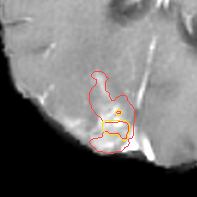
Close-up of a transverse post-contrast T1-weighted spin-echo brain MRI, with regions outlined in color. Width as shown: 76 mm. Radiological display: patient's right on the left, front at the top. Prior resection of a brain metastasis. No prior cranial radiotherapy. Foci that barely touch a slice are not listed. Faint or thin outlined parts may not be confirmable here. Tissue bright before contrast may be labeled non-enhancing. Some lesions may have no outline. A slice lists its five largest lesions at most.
Red: tumor; yellow: surgical cavity.
- There is a surgical cavity in the right parieto-occipital region, 11 × 8 mm on this slice.
- Enhancement along the surgical cavity in the right parieto-occipital region measures 32 mm long and up to 8 mm thick.